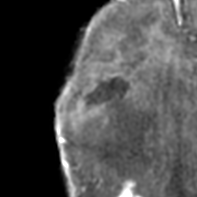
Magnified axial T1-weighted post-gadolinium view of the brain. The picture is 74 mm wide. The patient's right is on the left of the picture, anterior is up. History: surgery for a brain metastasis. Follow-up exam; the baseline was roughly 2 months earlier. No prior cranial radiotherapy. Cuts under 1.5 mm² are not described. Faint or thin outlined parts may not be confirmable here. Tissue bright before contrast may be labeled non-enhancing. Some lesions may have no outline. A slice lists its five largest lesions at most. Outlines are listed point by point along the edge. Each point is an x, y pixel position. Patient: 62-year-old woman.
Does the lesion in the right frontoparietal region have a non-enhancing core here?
No non-enhancing core is outlined in it.
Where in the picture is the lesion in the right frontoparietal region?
Outline (125, 177) (137, 178) (140, 192) (147, 196) (115, 196) (119, 189) (119, 182).
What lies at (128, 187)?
An enhancing lesion, 12 × 8 mm in the part shown, lies in the right frontoparietal region.